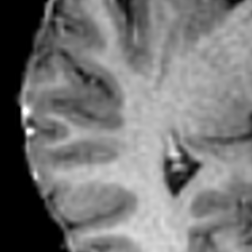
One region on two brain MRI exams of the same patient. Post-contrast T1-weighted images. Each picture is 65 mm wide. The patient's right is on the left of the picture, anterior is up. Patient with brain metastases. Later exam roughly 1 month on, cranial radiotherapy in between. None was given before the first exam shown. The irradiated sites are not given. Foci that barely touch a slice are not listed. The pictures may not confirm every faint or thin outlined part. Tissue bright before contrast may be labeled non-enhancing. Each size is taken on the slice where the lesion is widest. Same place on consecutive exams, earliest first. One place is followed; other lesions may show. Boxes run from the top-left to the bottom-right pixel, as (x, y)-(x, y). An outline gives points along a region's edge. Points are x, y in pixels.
First exam: 5 × 4 mm, 0.06 mL in two parts, parts at box (21, 102)-(34, 118) and box (21, 81)-(29, 91).
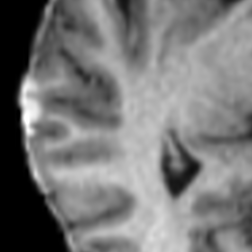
Second exam: 14 × 8 mm, 0.32 mL, outline (27, 80) (36, 80) (40, 84) (37, 99) (45, 111) (45, 117) (36, 126) (28, 128) (21, 125) (18, 109) (21, 84).
Target: a lesion in the right temporal lobe. On the second exam, it has a volume of 0.32 mL, previously 0.06 mL.